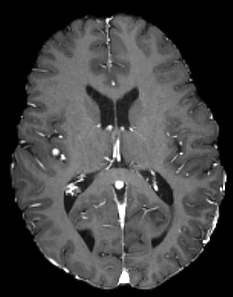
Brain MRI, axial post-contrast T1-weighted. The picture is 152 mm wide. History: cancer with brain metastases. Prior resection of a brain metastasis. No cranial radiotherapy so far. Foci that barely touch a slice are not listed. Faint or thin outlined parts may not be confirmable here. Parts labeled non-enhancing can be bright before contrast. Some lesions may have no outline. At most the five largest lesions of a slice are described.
A metastasis, 6 × 5 mm, lies in the right cerebral hemisphere.